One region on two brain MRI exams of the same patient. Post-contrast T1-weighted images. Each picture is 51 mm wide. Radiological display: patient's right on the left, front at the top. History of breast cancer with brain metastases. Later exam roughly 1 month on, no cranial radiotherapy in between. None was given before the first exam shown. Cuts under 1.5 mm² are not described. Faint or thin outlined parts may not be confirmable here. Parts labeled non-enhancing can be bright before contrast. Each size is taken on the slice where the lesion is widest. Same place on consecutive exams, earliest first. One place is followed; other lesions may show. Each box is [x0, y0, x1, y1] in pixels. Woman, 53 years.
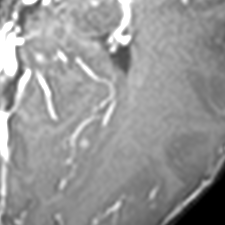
First exam: 3 mm, 0.01 mL, faint, box [79, 137, 88, 150].
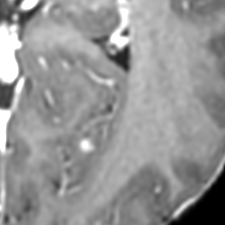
Second exam: 4 mm, 0.03 mL, box [79, 137, 94, 153].
- A lesion in the left occipital lobe is followed.
- On the second exam, it measures 4 mm against 3 mm before (volume 0.01 to 0.03 mL).